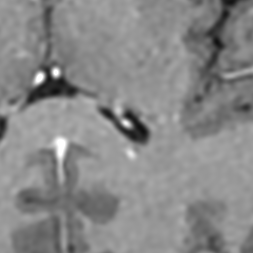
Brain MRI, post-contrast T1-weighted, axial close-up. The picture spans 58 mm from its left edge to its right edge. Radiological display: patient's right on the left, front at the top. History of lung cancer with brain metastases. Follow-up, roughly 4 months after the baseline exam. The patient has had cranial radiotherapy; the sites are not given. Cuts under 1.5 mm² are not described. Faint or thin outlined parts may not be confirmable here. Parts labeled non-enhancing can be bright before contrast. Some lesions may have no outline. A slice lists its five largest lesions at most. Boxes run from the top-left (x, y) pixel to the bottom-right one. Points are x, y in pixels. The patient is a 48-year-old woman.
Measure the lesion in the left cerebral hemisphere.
About 5 mm.
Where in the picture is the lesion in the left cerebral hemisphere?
Box (124, 148) to (136, 166).